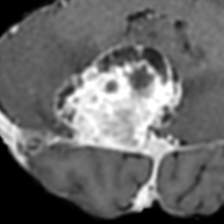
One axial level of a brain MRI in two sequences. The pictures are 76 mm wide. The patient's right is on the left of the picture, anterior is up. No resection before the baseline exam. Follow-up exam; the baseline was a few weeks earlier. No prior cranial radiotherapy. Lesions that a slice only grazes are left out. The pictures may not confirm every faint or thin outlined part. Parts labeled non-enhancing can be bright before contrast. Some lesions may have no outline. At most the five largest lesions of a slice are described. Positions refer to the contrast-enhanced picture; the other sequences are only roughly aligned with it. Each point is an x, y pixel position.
Contrast-enhanced T1-weighted image.
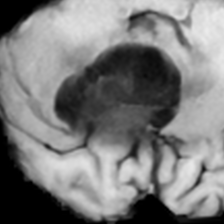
Pre-contrast T1-weighted image.
{"lesion 1": "metastasis in the medial cerebellum, mostly on the right, 46 × 38 mm, partly non-enhancing; (129, 88)"}